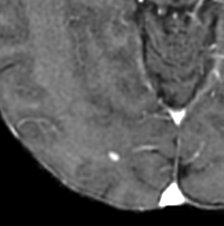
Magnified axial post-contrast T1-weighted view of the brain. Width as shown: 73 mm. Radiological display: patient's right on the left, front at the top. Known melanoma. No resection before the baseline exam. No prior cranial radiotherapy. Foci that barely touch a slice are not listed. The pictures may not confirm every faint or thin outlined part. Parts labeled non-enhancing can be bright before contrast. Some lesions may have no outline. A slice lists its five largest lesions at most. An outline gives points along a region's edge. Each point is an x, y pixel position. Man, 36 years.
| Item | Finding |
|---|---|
| Lesion 1 | metastasis near the tentorium on the right, 5 × 4 mm, with a part labeled non-enhancing; outline (113, 150) (121, 156) (116, 165) (112, 165) (107, 158) (107, 152) |